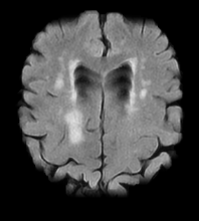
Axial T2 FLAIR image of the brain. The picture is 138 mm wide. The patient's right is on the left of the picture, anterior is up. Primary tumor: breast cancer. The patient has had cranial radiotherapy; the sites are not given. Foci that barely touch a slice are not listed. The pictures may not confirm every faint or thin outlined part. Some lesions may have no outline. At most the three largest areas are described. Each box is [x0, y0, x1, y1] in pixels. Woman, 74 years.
{"edema 1": "26 × 14 mm; box [64, 108, 85, 145]"}